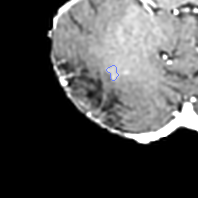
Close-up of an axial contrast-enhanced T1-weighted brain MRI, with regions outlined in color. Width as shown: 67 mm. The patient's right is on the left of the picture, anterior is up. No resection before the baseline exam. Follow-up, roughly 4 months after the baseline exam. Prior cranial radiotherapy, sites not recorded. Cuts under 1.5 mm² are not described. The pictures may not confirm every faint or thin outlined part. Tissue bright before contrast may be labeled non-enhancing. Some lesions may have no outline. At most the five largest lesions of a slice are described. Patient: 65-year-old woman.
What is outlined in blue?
In the right cerebellar hemisphere there is a metastasis, 5 mm.